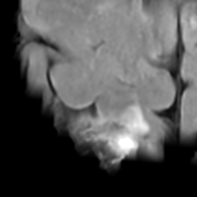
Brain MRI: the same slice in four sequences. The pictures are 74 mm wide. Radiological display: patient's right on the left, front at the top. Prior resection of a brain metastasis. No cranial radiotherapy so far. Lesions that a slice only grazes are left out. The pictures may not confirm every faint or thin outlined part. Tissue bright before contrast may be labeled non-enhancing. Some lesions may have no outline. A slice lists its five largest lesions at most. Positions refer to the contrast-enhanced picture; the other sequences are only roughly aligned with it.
FLAIR image.
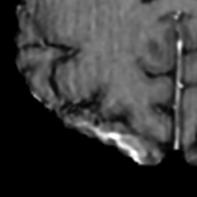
Contrast-enhanced T1-weighted image.
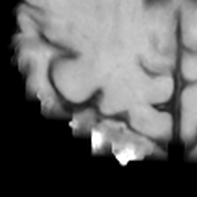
Unenhanced T1-weighted image.
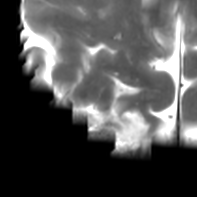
T2-weighted image.
Findings: A resection cavity of 11 × 8 mm lies in the right frontoparietal region. T2/FLAIR-bright signal of 12 × 5 mm, edema or treatment change, borders it. Postoperative cavity in the right frontoparietal region, 4 mm. Enhancement along the surgical cavity over the right frontoparietal region measures 29 mm long and up to 4 mm thick. T2/FLAIR-bright signal of 7 × 4 mm, in keeping with edema, is outlined beside it.
Impression: Enhancing tissue at the cavity margin over the right frontoparietal region.